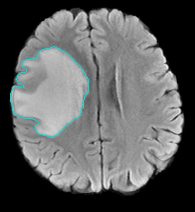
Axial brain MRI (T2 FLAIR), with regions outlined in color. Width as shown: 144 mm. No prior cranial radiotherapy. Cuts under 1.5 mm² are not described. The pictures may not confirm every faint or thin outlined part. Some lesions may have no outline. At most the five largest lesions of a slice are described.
Cyan: FLAIR-bright signal (edema).